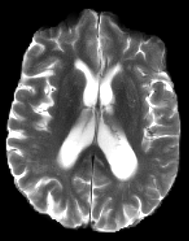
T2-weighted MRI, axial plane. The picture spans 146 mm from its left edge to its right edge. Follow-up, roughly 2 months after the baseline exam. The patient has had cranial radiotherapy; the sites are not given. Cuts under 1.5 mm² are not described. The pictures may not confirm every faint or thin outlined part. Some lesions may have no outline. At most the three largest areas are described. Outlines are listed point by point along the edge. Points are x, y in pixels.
- Edema of 15 × 11 mm surrounds a 7 × 6 mm lesion in the right parietal lobe. Extent of the bright signal: outline 39,183 42,183 43,185 42,197 39,196 30,198 28,197 27,192 33,192 36,188 36,185 38,185.